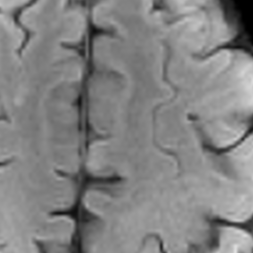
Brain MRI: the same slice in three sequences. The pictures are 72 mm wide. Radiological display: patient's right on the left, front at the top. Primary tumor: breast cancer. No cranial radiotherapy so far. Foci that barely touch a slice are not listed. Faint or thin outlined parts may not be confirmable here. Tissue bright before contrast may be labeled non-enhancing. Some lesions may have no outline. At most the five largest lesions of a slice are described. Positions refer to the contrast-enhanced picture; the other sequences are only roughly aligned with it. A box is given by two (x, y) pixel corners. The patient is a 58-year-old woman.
T2 FLAIR image.
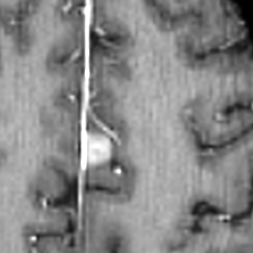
Post-contrast T1-weighted image.
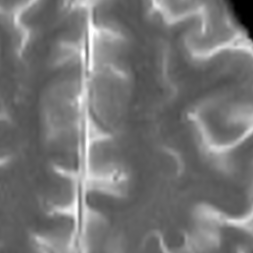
T2-weighted image.
{"lesion 1": "metastatic lesion near the midline, 12 × 10 mm; box (86, 130)-(113, 170)"}